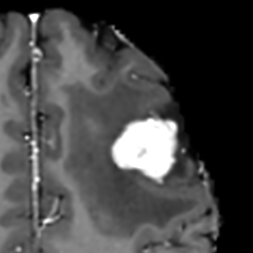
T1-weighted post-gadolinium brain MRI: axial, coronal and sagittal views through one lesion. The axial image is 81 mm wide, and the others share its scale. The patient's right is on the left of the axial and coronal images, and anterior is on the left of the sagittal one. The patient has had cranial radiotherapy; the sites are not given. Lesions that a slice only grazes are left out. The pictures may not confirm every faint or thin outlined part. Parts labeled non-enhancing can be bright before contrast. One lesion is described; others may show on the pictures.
Axial: 24 × 22 mm.
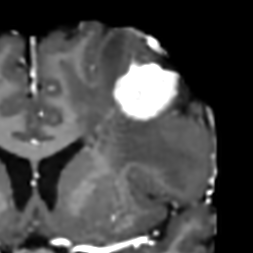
Coronal: 22 × 20 mm.
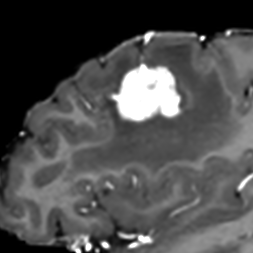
Sagittal: 23 × 22 mm.
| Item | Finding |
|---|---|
| Lesion | enhancing mass in the left frontal lobe |
| Size | 24 × 22 mm axial, 20 mm high, 4.5 mL |